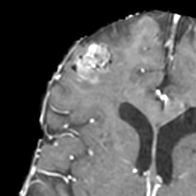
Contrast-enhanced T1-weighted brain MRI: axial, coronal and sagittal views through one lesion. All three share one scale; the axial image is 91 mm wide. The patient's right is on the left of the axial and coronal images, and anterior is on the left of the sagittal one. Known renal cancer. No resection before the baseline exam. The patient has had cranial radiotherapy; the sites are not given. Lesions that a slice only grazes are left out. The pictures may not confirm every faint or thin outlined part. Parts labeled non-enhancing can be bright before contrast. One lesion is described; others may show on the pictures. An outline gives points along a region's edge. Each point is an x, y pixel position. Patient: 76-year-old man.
Axial: 21 × 16 mm, outline 94,42 107,43 109,50 113,48 117,60 109,73 100,74 97,83 88,83 77,77 77,67 73,59 82,56 86,47.
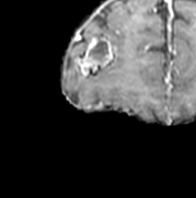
Coronal: 22 × 17 mm, outline 105,36 110,36 111,44 118,50 117,63 108,64 104,68 99,65 96,72 91,71 84,76 74,60 76,57 83,57 91,38.
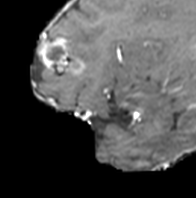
Sagittal: 25 × 17 mm, outline 55,36 70,38 68,45 73,53 86,64 85,72 76,77 72,73 60,73 55,69 50,70 42,63 37,48 44,39 51,39.
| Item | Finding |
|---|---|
| Lesion | enhancing mass in the right frontal lobe |
| Size | 21 × 16 mm axial, 22 mm high, 2.9 mL |
| Non-enhancing core | 28% |